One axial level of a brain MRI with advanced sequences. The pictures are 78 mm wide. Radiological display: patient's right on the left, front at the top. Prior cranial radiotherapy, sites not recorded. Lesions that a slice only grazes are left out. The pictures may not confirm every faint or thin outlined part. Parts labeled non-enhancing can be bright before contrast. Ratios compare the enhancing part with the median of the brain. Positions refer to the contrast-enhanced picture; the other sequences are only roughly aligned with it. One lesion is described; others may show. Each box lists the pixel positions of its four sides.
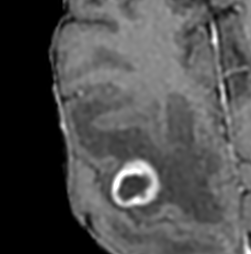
Post-contrast T1-weighted image.
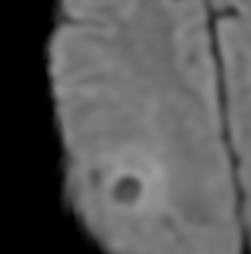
Diffusion-weighted image.
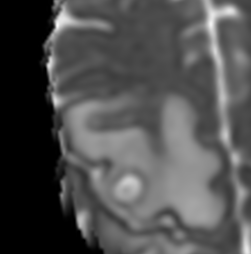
ADC map.
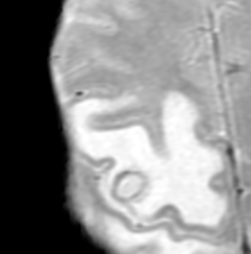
Susceptibility-weighted image.
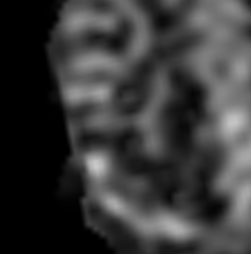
ASL perfusion image.
In the right frontoparietal region there is a metastatic lesion, 17 × 16 mm. It is ring-enhancing. Location in the picture: box left=110, top=157, right=162, bottom=208. The ADC of the enhancing part is about 1.6 times that of brain. There is no marked susceptibility signal loss in it. The ASL signal of the enhancing part is about 0.5 times that of brain.